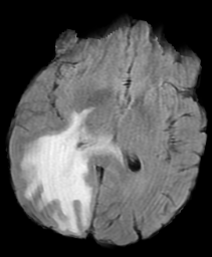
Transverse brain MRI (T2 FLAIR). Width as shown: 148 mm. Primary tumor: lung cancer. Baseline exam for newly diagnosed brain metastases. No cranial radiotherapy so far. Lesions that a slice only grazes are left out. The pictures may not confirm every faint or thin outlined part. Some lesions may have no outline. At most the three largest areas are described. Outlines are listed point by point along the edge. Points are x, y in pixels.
{"edema 1": "88 × 69 mm; outline (84, 109) (90, 110) (83, 123) (87, 130) (96, 136) (110, 136) (121, 155) (100, 153) (89, 159) (86, 180) (93, 188) (92, 215) (87, 228) (79, 224) (80, 234) (74, 234) (60, 230) (52, 218) (55, 203) (39, 209) (38, 195) (27, 199) (27, 181) (21, 162) (27, 146) (41, 136) (63, 131) (69, 124) (70, 115)"}